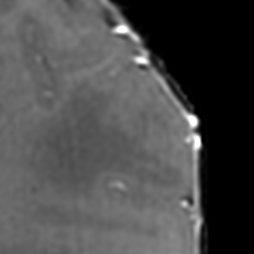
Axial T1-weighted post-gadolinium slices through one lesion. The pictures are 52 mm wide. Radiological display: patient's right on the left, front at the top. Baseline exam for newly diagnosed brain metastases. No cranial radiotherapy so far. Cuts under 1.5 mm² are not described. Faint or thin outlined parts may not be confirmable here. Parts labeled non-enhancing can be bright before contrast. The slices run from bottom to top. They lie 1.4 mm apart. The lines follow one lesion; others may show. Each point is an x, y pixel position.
Slice 1: the lesion has no outline here.
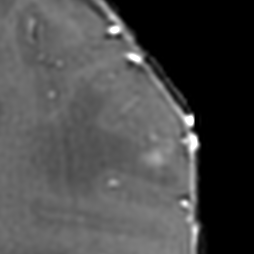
Slice 2: 4 mm, (155, 157).
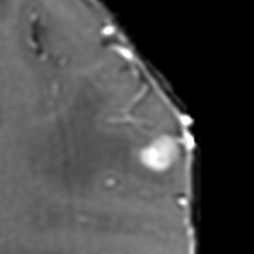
Slice 3: 8 × 7 mm, (160, 153).
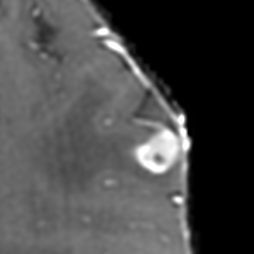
Slice 4: 10 × 9 mm, (157, 153).
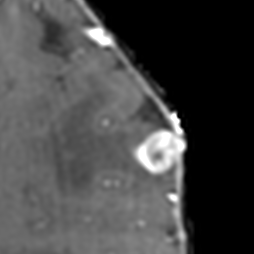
Slice 5: 10 × 9 mm, (157, 153).
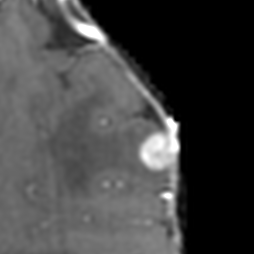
Slice 6: 9 × 9 mm, (158, 151).
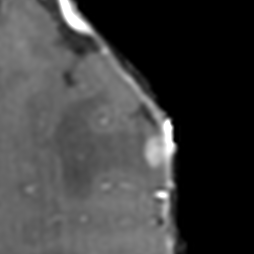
Slice 7: 7 × 5 mm, (156, 152).
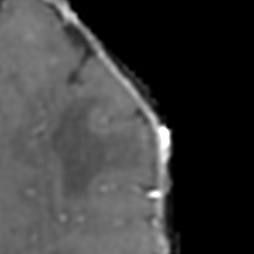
Slice 8: the lesion has no outline here.
{"lesion": "metastasis in the left frontal lobe", "size": "10 × 9 mm axial, 8 mm high, 0.37 mL"}